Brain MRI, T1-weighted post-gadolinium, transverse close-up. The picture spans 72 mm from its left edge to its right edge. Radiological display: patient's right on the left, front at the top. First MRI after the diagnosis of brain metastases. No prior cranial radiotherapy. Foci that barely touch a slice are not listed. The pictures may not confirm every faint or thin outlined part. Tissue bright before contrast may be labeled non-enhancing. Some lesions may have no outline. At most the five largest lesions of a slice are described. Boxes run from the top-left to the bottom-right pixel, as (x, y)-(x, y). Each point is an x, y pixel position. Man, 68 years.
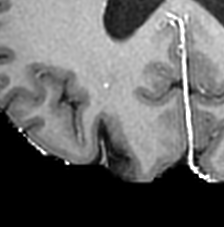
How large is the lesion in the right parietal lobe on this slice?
About 2 mm.
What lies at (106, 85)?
In the right parietal lobe there is an enhancing metastasis, 2 mm.
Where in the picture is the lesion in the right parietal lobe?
Box (104, 84)-(109, 88).